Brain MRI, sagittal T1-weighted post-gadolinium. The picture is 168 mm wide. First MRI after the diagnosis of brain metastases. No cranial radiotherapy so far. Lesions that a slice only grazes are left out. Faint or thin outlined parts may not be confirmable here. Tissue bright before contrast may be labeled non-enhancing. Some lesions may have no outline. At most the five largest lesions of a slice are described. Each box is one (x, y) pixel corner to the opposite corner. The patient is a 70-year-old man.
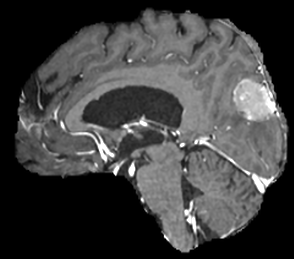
{"lesion 1": "enhancing lesion in the left parieto-occipital region, 30 × 23 mm; box (232, 77) to (278, 122)"}